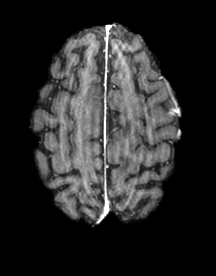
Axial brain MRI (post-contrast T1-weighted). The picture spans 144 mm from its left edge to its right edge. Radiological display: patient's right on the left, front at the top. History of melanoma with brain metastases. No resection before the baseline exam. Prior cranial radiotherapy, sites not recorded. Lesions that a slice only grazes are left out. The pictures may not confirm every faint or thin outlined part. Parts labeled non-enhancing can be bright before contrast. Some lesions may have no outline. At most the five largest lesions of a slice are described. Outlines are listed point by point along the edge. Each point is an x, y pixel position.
Findings: A thin, surface-based enhancing metastasis, 40 mm from end to end in two parts, lies over the left frontal region. In the picture: parts at outline (164, 80) (169, 83) (169, 86) (171, 88) (171, 91) (180, 110) (180, 116) (175, 113) (173, 115) (169, 114) (169, 111) (171, 110) (171, 108) (174, 105) (171, 99) (169, 97) (167, 86) (164, 84) and outline (178, 130) (181, 131) (181, 136) (177, 139) (176, 133).
Impression: Plaque-like enhancing deposit over the left frontal region.